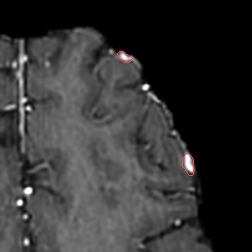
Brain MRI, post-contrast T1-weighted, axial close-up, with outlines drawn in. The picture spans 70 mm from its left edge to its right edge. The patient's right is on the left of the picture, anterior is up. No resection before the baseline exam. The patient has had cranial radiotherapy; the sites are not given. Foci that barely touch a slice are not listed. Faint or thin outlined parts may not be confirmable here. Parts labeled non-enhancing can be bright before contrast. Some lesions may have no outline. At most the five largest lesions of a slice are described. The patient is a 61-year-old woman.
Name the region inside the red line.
A metastasis at the surface of the left frontal lobe measures 4 mm. There is a metastatic lesion in the left frontal lobe, measuring 6 × 3 mm.